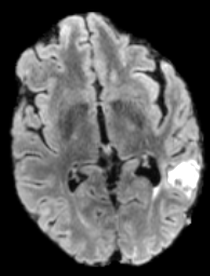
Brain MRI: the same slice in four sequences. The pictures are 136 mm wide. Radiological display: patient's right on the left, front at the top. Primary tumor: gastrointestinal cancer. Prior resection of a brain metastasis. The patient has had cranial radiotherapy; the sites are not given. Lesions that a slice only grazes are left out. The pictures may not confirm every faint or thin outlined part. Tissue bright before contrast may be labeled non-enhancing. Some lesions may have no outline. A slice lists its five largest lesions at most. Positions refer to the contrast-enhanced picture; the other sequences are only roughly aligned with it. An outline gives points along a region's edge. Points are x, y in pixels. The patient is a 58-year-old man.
T2 FLAIR image.
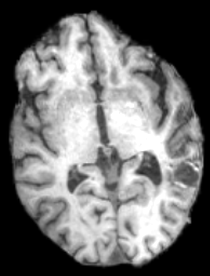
Unenhanced T1-weighted image.
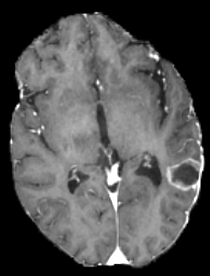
Contrast-enhanced T1-weighted image.
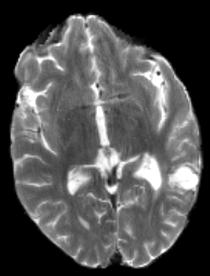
T2-weighted image.
{"cavity": "in the left temporal lobe, 19 × 15 mm, edema 30 × 18 mm; outline (189, 162) (199, 168) (199, 179) (195, 184) (181, 188) (172, 181) (173, 170)", "lesion 1": "enhancing tissue at the cavity margin in the left temporal lobe, 26 mm long and up to 5 mm thick, touched by the same edema; outline (188, 157) (199, 160) (202, 166) (200, 184) (195, 190) (180, 191) (167, 184) (166, 167), with a gap at outline (189, 162) (199, 168) (199, 179) (187, 188) (182, 188) (173, 182) (173, 170)"}